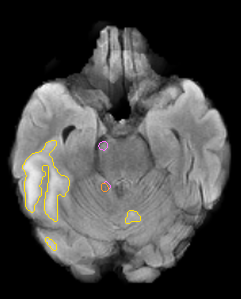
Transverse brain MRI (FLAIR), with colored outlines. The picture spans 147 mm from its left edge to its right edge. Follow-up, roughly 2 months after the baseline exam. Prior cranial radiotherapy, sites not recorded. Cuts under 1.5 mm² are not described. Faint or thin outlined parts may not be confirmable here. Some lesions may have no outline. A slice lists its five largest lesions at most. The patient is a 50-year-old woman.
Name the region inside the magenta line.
A lesion on the right measures 5 × 5 mm. In the right posterior fossa there is a metastasis, 6 × 5 mm.
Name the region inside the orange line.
The non-enhancing core, 5 × 4 mm.
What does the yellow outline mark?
FLAIR-bright signal (edema or treatment change), covering 7.3 cm² of this slice.